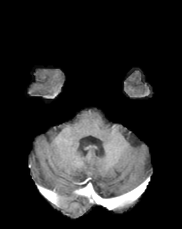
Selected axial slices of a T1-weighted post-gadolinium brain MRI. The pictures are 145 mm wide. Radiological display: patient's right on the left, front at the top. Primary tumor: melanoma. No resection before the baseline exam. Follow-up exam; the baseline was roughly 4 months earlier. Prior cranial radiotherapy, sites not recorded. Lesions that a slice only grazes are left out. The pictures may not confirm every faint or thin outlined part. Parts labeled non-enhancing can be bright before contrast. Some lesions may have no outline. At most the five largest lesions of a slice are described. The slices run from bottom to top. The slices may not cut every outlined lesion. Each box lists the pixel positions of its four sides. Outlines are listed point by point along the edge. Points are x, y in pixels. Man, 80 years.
Slice 1: No metastasis is outlined at this level.
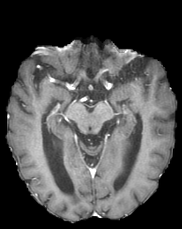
Slice 2: No lesion marked on this slice.
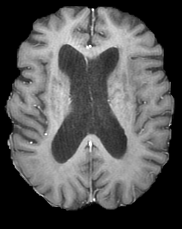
Slice 3: No metastasis recorded here.
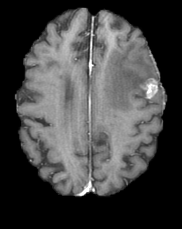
Slice 4: Sheet-like enhancing lesion over the left frontal region, 47 mm from end to end in three parts, parts at outline (149, 78) (155, 78) (159, 82) (158, 85) (159, 91) (152, 99) (146, 99) (145, 93) (140, 88) (140, 84) (143, 84) (146, 82) and outline (149, 51) (151, 51) (151, 56) (157, 66) (157, 70) (160, 74) (160, 78) (157, 76) (157, 72) (155, 70) (155, 66) (151, 61) and outline (161, 87) (163, 87) (164, 91) (167, 96) (167, 101) (165, 103) (165, 108) (163, 109) (163, 93).
A single metastasis is outlined over the left frontal region: 47 × 19 mm, 3.7 mL.